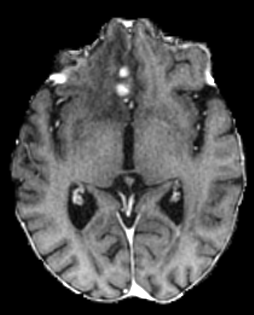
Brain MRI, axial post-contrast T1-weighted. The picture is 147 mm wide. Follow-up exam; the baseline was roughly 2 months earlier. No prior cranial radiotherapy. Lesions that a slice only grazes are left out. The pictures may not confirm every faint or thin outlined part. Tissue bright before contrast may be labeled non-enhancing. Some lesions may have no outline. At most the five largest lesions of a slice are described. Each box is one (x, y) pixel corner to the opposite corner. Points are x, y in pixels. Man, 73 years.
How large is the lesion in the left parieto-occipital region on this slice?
About 5 mm.
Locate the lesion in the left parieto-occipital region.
Box (176, 228) to (180, 236).
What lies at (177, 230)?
In the left parieto-occipital region there is a metastatic lesion, 5 mm.